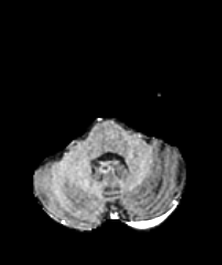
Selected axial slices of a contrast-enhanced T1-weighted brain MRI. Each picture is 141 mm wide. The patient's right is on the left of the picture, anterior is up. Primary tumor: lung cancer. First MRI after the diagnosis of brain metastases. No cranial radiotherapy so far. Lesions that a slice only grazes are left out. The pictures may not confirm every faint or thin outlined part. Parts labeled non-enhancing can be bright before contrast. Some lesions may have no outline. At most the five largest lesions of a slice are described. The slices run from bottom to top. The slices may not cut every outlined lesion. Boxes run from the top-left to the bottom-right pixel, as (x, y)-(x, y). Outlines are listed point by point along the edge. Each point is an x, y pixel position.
Slice 1: Faint lesion in the right cerebellar hemisphere, 2 mm, (77, 201); metastasis in the cerebellum near the midline, 10 × 9 mm.
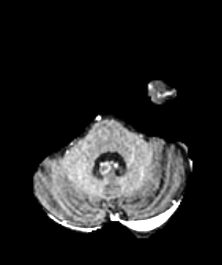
Slice 2: Metastasis in the cerebellum near the midline, 11 × 9 mm.
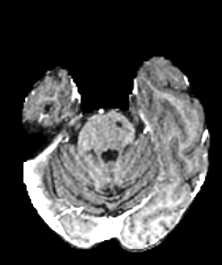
Slice 3: No lesion marked on this slice.
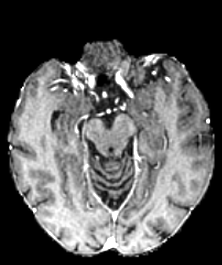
Slice 4: No metastasis is outlined at this level.
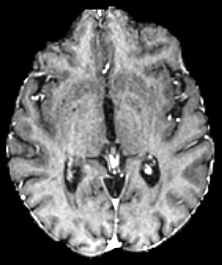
Slice 5: No metastasis recorded here.
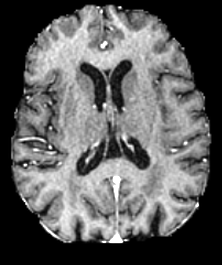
Slice 6: No lesion marked on this slice.
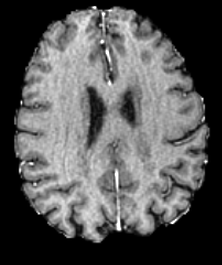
Slice 7: No metastasis is outlined at this level.
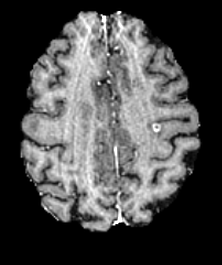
Slice 8: Enhancing metastasis in the left frontal lobe, 7 × 6 mm.
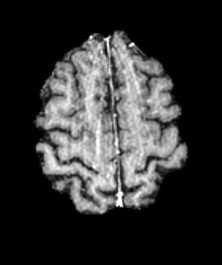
Slice 9: Metastasis in the right frontoparietal region, 2 mm.
Findings: Four metastases are outlined on this exam, with a total volume of 0.36 mL. The largest by volume, 11 × 9 mm, is in the cerebellum near the midline.
Impression: Multiple brain metastases.